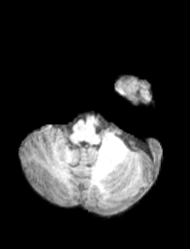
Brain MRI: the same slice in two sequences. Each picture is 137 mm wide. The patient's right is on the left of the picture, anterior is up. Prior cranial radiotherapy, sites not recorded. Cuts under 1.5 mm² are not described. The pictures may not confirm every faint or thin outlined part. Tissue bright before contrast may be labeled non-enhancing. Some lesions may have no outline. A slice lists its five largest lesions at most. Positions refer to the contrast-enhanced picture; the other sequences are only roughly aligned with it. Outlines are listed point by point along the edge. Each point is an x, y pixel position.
Unenhanced T1-weighted image.
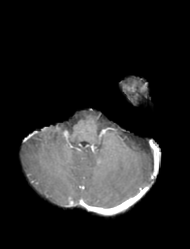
Contrast-enhanced T1-weighted image.
In the right medial cerebellum there is an enhancing lesion, 7 × 4 mm. Position: outline 69,196 73,198 74,205 69,205.